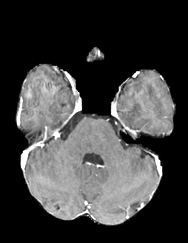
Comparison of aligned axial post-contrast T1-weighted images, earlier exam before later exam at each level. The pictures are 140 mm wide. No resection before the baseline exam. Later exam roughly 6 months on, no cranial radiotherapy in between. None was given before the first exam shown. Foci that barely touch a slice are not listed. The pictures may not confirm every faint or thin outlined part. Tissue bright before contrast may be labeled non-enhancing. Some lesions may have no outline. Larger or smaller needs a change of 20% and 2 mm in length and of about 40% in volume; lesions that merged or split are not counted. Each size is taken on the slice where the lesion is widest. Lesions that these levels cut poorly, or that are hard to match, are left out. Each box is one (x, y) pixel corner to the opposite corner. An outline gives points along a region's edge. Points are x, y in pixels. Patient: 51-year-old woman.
Level 1, earlier: lesion in the right temporal lobe, 5 mm, faint, box (51, 101) to (55, 106); lesion in the right cerebellar hemisphere, 8 mm, faint, box (60, 206) to (62, 209).
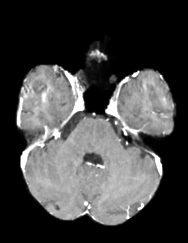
Level 1, later: the lesion in the right temporal lobe is not outlined any more (5 mm before); the lesion in the right cerebellar hemisphere has no outline now; it measured 8 mm.
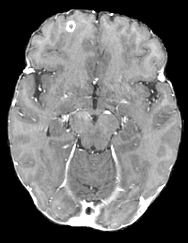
Level 2, earlier: lesion in the right frontal lobe, 10 mm, outline 68,21 75,21 76,28 74,32 67,32 66,31 65,27.
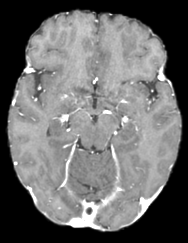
Level 2, later: the lesion in the right frontal lobe is no longer outlined (previously 10 mm).
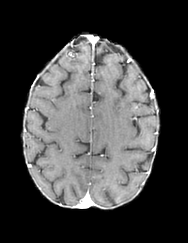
Level 3, earlier: lesion in the left frontal lobe, 5 mm, faint, box (116, 107) to (122, 112); lesion in the right frontoparietal region, 5 mm, faint, box (46, 125) to (51, 129).
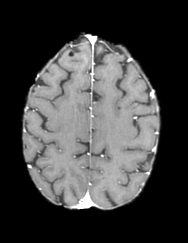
Level 3, later: the lesion in the left frontal lobe is not outlined any more (5 mm before); the lesion in the right frontoparietal region has no outline now; it measured 5 mm.
Findings: Among the lesions described: five no longer outlined.